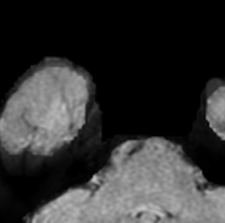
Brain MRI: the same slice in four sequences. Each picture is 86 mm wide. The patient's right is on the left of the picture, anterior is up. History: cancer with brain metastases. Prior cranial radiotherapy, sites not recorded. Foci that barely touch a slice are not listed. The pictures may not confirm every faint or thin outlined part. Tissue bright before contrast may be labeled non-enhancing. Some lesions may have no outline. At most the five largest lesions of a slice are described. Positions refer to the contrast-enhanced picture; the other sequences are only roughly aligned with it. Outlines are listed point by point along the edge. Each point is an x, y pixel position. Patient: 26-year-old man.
T2 FLAIR image.
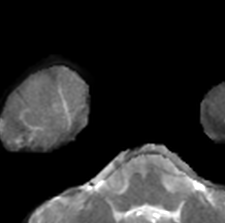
T2-weighted image.
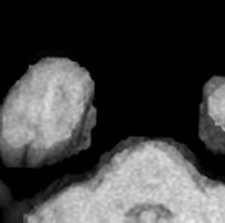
Pre-contrast T1-weighted image.
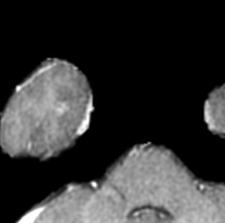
T1-weighted post-gadolinium image.
A metastasis in the right temporal lobe measures 7 × 6 mm. Location in the picture: outline 56,102 67,102 69,104 70,110 62,117 56,116 52,109 52,105.